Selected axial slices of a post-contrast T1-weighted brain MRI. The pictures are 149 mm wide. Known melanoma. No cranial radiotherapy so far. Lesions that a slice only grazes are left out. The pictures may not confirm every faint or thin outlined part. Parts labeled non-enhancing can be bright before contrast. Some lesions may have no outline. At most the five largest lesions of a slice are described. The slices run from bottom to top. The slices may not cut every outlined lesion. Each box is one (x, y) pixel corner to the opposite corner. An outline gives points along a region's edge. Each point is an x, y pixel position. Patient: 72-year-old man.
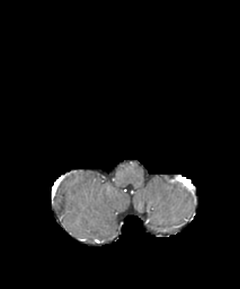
Slice 1: No metastasis recorded here.
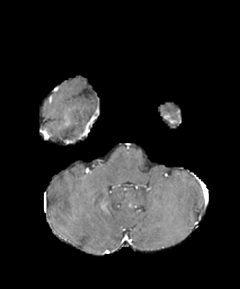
Slice 2: Lesion in the cerebellum near the midline, 4 mm, box (128, 203) to (133, 209).
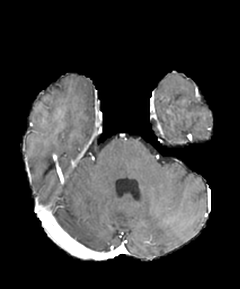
Slice 3: No lesion marked on this slice.
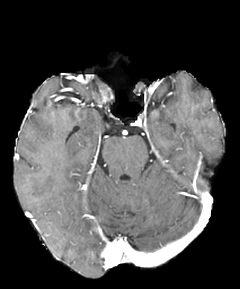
Slice 4: No metastasis recorded here.
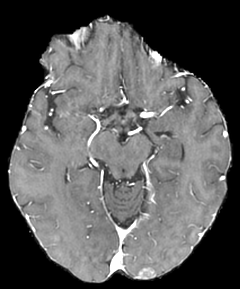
Slice 5: Enhancing lesion in the left occipital lobe, 13 × 9 mm, outline 144,267 154,268 156,276 153,279 137,279 136,276 138,275 140,269.
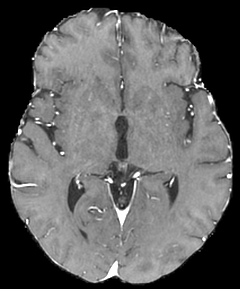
Slice 6: No metastasis recorded here.
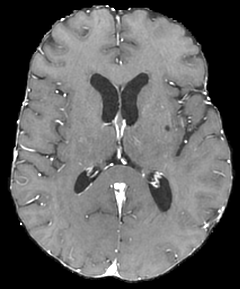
Slice 7: No lesion marked on this slice.
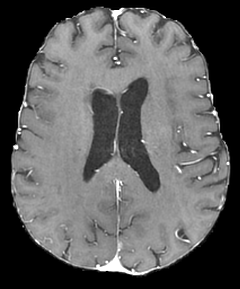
Slice 8: Metastatic lesion in the paramedian parieto-occipital region, 7 × 4 mm, outline 119,240 124,243 121,251 117,251.
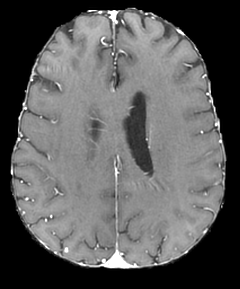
Slice 9: Metastasis in the right parieto-occipital region, 5 mm, box (63, 247) to (69, 253).
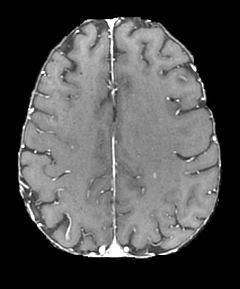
Slice 10: Poorly enhancing lesion in the left frontoparietal region, 4 mm, box (152, 172) to (157, 179).
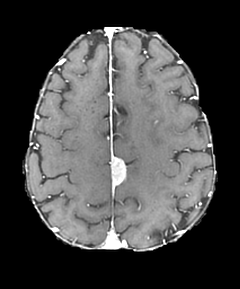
Slice 11: Metastatic lesion in the left frontoparietal region, 18 × 11 mm, outline 114,157 122,158 128,168 128,176 120,185 114,185 112,180; lesion in the left frontal lobe, 3 mm, box (154, 120) to (159, 125).
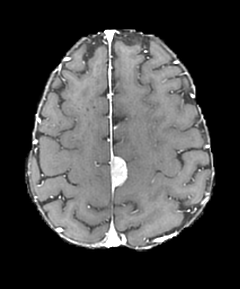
Slice 12: Metastatic lesion in the left frontoparietal region, 19 × 12 mm, outline 113,157 123,158 128,166 127,180 122,185 115,187 110,176 110,166.
Findings: The exam shows seven outlined metastases, 2.6 mL in all. The largest by volume, 19 × 12 mm, is in the left frontoparietal region. Supratentorial: six; infratentorial: one.
Impression: Multiple brain metastases.